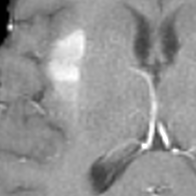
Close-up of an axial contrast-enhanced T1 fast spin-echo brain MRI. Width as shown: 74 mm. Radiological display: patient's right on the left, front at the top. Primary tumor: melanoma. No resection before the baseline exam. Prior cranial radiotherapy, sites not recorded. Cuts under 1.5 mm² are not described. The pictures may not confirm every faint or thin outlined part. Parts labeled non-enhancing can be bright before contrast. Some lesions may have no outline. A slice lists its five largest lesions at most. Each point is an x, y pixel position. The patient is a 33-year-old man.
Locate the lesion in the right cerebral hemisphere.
(62, 65).
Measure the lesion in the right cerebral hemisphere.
About 29 × 16 mm.